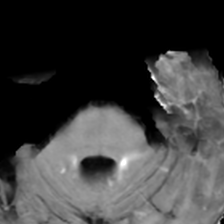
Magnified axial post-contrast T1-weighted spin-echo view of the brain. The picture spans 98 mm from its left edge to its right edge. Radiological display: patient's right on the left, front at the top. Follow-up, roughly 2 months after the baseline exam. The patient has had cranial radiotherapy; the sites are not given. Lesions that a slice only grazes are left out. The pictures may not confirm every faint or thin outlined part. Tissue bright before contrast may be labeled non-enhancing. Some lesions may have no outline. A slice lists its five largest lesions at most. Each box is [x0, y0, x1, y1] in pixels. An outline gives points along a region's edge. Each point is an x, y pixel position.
Findings: A faint lesion, 8 × 4 mm in two parts, lies in the right cerebellar hemisphere. In the picture: parts at box [61, 165, 66, 171] and box [70, 159, 79, 169]. A faint lesion, 2 mm, lies in the left cerebellar hemisphere. Position: box [108, 181, 112, 185]. In the left posterior fossa there is a metastasis, 14 × 6 mm in two parts. Position: parts at outline 135,154 139,154 141,156 140,159 129,165 119,173 118,166 120,161 125,156 132,157 and outline 119,177 122,177 123,180 119,181.
Impression: Multiple brain metastases.